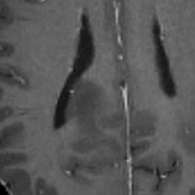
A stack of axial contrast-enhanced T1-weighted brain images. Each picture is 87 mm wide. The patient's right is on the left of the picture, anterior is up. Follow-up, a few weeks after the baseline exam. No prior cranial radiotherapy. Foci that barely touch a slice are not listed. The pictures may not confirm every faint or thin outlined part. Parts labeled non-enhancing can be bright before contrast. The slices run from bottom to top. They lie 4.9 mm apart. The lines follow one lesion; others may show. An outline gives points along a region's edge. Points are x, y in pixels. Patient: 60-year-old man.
Slice 1: the lesion has no outline here.
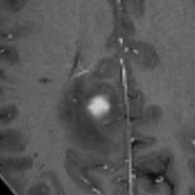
Slice 2: 10 × 8 mm, outline 96,97 105,99 110,104 110,110 108,112 96,115 89,111 89,104.
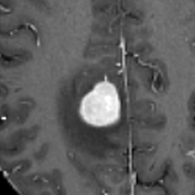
Slice 3: 24 × 20 mm, outline 106,76 118,89 121,121 97,129 80,119 78,107 80,99.
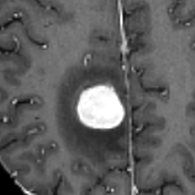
Slice 4: 23 × 22 mm, outline 96,83 111,83 126,111 114,129 88,129 75,112 80,93.
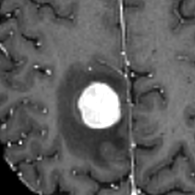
Slice 5: 22 × 20 mm, outline 96,81 109,83 121,98 121,121 110,129 91,129 80,119 78,99.
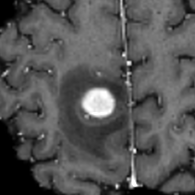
Slice 6: 17 × 16 mm, outline 92,87 107,87 116,98 116,111 110,117 94,119 84,116 80,99.
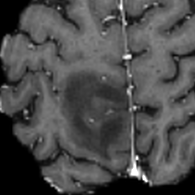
Slice 7: the lesion has no outline here.
There is an enhancing lesion in the right frontoparietal region. Overall size: 24 × 20 mm axially, 24 mm craniocaudally; volume 6.0 mL.